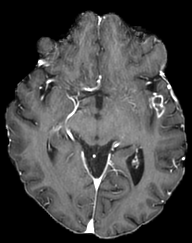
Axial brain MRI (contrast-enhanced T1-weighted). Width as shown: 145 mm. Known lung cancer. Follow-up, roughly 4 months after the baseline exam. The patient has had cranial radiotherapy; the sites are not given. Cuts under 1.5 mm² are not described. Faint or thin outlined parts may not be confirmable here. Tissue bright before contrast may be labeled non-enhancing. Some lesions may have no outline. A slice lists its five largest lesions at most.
{"lesion 1": "enhancing tissue at the cavity margin in the left temporo-insular region, 19 × 12 mm, non-enhancing center"}